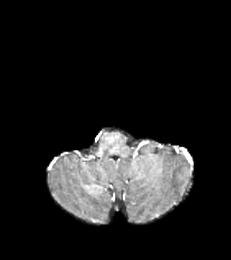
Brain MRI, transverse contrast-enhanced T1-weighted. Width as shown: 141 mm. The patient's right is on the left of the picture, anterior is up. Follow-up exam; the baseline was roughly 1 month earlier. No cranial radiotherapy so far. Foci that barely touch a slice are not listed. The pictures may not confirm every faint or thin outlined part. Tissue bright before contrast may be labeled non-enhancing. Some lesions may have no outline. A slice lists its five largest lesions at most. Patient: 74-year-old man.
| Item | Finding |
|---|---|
| Lesion 1 | metastasis in the right cerebellar hemisphere, 13 × 8 mm |